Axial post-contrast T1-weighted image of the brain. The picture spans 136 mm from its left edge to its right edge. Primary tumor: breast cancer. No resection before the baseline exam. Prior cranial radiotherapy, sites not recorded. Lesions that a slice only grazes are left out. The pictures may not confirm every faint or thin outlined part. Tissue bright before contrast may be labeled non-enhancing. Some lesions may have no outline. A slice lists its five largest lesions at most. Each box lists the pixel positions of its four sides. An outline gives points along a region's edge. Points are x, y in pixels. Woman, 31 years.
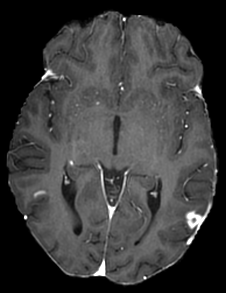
- Three lesions are outlined on this slice.
- A metastatic lesion in the right temporal lobe measures 8 × 4 mm. In the picture: outline (38, 190) (45, 191) (45, 193) (41, 195) (38, 195) (34, 198) (33, 194).
- There is an enhancing metastasis in the right deep gray matter, measuring 2 mm. In the picture: box left=96, top=101, right=100, bottom=105.
- There is an enhancing metastasis in the left temporoparietal region, measuring 12 × 12 mm. It is partly non-enhancing. Location in the picture: outline (192, 210) (196, 210) (199, 214) (205, 217) (203, 224) (200, 227) (197, 226) (193, 230) (187, 226) (185, 219) (186, 213).